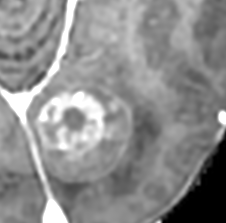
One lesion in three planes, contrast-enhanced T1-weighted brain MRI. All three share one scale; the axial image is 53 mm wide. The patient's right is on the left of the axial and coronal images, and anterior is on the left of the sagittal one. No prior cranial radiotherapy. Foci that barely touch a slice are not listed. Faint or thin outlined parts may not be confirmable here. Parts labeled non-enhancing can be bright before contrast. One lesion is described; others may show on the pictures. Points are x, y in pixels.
Axial: 25 × 22 mm, (83, 128).
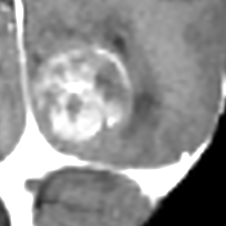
Coronal: 26 × 24 mm, (85, 90).
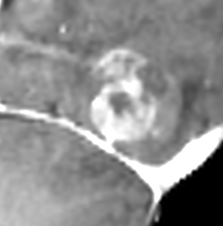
Sagittal: 26 × 23 mm, (130, 104).
{"lesion": "enhancing mass in the left cerebral hemisphere", "size": "25 × 22 mm axial, 24 mm high, 5.9 mL", "non-enhancing core": "27%"}